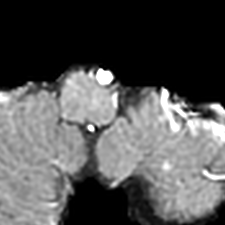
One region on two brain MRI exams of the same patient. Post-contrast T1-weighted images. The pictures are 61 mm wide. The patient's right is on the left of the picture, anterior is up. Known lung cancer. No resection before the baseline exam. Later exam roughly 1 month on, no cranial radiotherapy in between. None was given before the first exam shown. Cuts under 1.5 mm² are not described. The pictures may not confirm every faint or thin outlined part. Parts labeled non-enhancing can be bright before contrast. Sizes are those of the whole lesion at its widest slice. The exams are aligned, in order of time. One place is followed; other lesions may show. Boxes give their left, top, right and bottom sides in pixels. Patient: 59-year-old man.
First exam: 4 mm, 0.01 mL, box left=162, top=161, right=173, bottom=172.
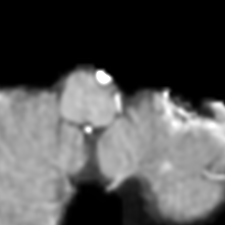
Second exam: 5 × 4 mm, 0.03 mL, faint, box left=159, top=159, right=174, bottom=172.
Target: a lesion in the left cerebellar hemisphere. On the second exam, it measures 5 mm, previously 4 mm (volume 0.01 to 0.03 mL).